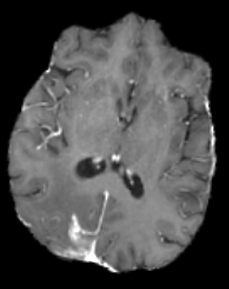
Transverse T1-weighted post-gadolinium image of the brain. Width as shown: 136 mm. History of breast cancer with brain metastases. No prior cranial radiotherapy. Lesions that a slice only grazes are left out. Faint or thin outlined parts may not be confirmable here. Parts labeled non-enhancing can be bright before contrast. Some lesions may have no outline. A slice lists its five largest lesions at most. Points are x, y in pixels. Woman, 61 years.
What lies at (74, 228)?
Enhancing tissue at the cavity margin in the right parieto-occipital region measures 29 × 22 mm in three parts.